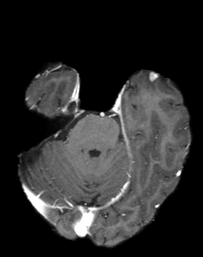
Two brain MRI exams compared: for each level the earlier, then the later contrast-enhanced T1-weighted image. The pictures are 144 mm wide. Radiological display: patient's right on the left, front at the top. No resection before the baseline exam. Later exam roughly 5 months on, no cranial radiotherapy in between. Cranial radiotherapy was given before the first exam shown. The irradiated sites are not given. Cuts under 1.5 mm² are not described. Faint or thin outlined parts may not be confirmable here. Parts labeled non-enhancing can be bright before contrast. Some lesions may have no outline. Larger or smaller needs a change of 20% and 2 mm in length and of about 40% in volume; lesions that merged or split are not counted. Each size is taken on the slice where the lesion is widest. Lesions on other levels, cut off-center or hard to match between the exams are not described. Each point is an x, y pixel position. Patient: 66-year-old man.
Level 1, earlier: lesion in the left temporal lobe, 9 mm, (153, 76).
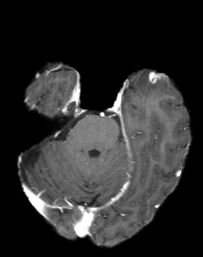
Level 1, later: the lesion in the left temporal lobe measures 11 mm, previously 9 mm (volume 0.21 to 0.31 mL), (154, 77).
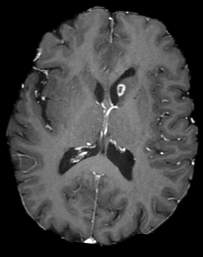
Level 2, earlier: lesion in the left deep gray matter, 11 mm, (121, 87).
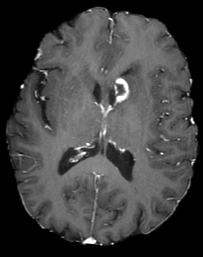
Level 2, later: the lesion in the left deep gray matter increased from 11 to 18 mm (volume 0.28 to 1.9 mL), (120, 86).
Outlined metastases on the whole exam: two earlier, two now. Their volume is 2.2 mL, previously 0.49 mL. Among the lesions described: one larger.